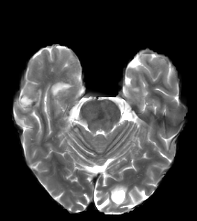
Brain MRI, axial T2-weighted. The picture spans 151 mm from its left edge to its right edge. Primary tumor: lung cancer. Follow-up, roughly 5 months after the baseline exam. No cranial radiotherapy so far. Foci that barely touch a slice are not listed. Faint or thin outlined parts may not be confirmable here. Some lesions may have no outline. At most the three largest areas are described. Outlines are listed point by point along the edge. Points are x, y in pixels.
Findings: A lesion of 15 × 12 mm in the left occipital lobe has surrounding bright signal, in keeping with edema, over 23 × 20 mm. Extent of the bright signal: outline 124,180 130,180 131,182 132,197 130,199 130,203 116,207 116,203 120,202 126,196 125,188 122,187 117,190 114,189 112,190 112,198 114,202 110,201 110,198 107,194 107,190 109,187 115,183. Edema of 18 × 14 mm surrounds a 4 mm lesion in the right temporal lobe. Extent of the bright signal: outline 39,89 42,90 41,94 42,98 39,107 33,107 33,104 30,102 29,102 26,105 22,103 21,101 22,96 28,97 34,102 35,101 35,93.
Impression: Perilesional edema.